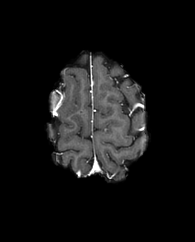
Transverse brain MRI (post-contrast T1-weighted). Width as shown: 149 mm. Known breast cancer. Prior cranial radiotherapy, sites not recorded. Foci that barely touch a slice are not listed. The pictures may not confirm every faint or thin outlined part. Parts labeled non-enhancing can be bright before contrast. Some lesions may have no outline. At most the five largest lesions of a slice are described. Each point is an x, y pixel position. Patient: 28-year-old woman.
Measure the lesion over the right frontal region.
About 17 × 11 mm.
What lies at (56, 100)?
A plaque-like enhancing deposit over the right frontal region measures 17 × 11 mm.
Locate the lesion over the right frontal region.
(56, 100).